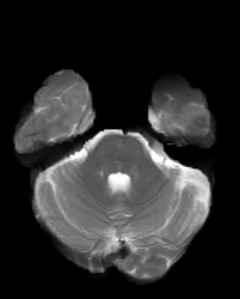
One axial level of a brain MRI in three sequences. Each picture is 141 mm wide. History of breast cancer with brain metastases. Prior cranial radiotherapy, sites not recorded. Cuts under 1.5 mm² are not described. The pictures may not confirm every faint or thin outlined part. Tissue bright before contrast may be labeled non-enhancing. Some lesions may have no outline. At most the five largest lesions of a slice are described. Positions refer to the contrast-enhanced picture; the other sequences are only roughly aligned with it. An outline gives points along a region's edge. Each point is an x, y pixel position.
T2-weighted image.
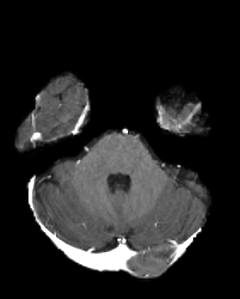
Contrast-enhanced T1-weighted image.
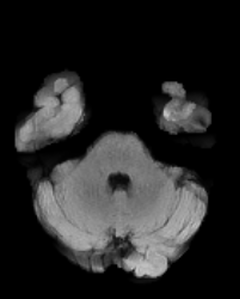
FLAIR image.
{"lesion 1": "enhancing nodule in the right temporal lobe, 6 × 5 mm; outline (33, 133) (41, 133) (42, 139) (34, 140) (32, 137)"}